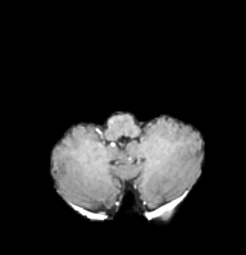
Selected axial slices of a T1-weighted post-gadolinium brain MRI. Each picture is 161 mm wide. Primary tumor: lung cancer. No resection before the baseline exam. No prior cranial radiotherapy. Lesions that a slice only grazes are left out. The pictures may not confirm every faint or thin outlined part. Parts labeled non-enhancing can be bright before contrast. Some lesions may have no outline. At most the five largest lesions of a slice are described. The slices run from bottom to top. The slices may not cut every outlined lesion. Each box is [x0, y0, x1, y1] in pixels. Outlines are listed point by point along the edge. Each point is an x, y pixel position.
Slice 1: No metastasis recorded here.
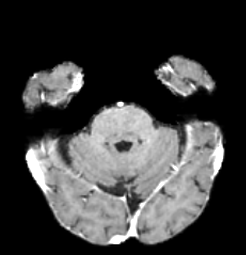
Slice 2: No metastasis is outlined at this level.
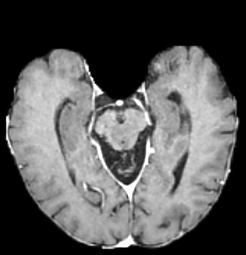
Slice 3: No metastasis recorded here.
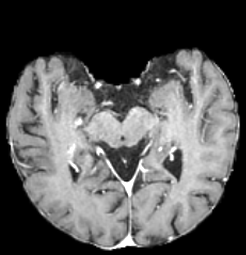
Slice 4: Lesion in the right temporal lobe, 2 mm, box [48, 184, 50, 187].
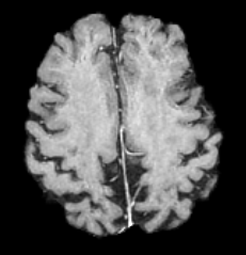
Slice 5: No metastasis is outlined at this level.
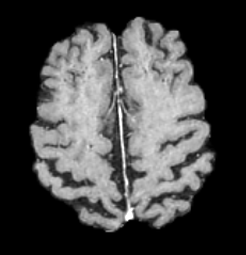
Slice 6: Enhancing lesion in the paramedian frontal region, 4 mm, box [131, 117, 135, 122].
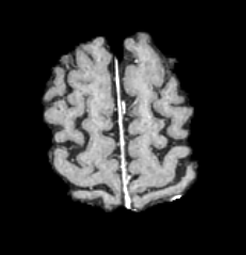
Slice 7: No lesion marked on this slice.
The exam shows two outlined metastases, 0.02 mL in all. The largest by volume lies in the paramedian frontal region and measures 4 mm.